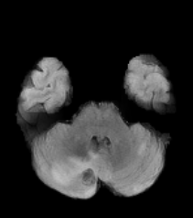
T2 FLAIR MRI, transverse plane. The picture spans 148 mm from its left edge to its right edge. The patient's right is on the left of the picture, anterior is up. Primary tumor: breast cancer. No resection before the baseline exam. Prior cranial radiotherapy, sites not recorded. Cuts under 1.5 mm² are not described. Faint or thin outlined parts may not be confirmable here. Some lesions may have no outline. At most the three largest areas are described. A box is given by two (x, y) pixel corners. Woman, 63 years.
Findings: Confluent edema of 44 × 26 mm surrounds two lesions, the largest 16 × 16 mm in the right cerebellar hemisphere. Extent of the bright signal: box (50, 153)-(107, 187). A further patch of bright signal, 11 × 8 mm, borders the same lesion. Extent of the bright signal: box (83, 186)-(95, 196). An area of bright signal 8 × 4 mm across, edema or treatment change, touches no outlined lesion on this slice. Extent of the bright signal: box (138, 144)-(144, 153).
Impression: Perilesional edema or treatment change.